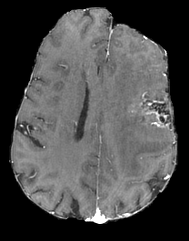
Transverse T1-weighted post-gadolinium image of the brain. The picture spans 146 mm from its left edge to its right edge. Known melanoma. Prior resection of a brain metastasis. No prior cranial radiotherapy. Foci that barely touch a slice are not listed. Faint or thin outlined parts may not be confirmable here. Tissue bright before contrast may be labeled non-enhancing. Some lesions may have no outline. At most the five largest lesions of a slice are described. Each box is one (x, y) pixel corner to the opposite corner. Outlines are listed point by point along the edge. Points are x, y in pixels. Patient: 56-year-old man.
- Postoperative cavity in the left frontal lobe, 30 × 22 mm. Position: outline 141,95 153,99 165,98 167,100 170,114 169,121 165,125 158,125 152,116 144,116 134,111 134,104, leaving out outline 156,113 159,114 159,118 162,123 159,123 159,121 157,119.
- In the left frontal lobe there is enhancing tissue at the cavity margin, 9 × 2 mm in two parts. Location in the picture: parts at box (153, 100) to (156, 102) and box (159, 102) to (164, 104).
- There is enhancing tissue at the cavity margin in the left frontal lobe, measuring 10 × 8 mm in two parts. Location in the picture: parts at outline 155,113 159,113 159,118 162,124 159,123 and outline 164,115 167,115 167,117 164,117.